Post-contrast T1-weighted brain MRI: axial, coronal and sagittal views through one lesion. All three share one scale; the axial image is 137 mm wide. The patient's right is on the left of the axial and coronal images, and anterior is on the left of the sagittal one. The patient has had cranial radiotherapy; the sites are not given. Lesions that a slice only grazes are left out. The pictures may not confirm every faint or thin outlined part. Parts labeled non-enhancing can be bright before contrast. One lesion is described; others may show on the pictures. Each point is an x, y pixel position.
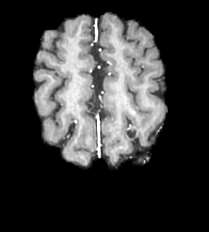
Axial: 11 × 9 mm, faint, (131, 132).
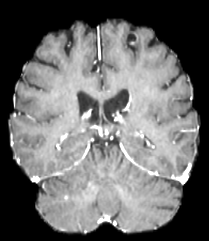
Coronal: 10 × 9 mm, faint, (132, 38).
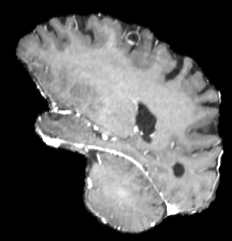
Sagittal: 11 × 8 mm, (131, 38).
- There is a ring-enhancing metastasis in the left frontal lobe.
- Overall size: 11 × 9 mm axially, 8 mm craniocaudally; volume 0.36 mL.
- The non-enhancing core makes up 31% of its volume.